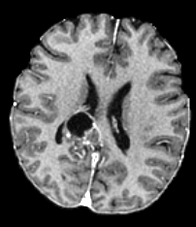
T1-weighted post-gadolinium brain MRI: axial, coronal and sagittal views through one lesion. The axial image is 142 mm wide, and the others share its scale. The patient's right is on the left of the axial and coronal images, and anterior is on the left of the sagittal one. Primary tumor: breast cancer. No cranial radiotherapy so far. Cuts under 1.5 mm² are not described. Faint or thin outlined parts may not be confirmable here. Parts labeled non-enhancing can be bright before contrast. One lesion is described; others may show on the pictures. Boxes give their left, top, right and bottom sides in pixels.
Axial: 5 mm, box left=66, top=133, right=71, bottom=139.
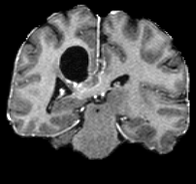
Coronal: 4 mm, box left=66, top=79, right=71, bottom=82.
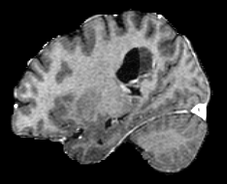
Sagittal: 5 mm, box left=133, top=79, right=139, bottom=82.
There is enhancing tissue at the cavity margin in the right cerebral hemisphere. It extends over 5 mm in the axial plane and 3 mm in height; volume 0.02 mL.